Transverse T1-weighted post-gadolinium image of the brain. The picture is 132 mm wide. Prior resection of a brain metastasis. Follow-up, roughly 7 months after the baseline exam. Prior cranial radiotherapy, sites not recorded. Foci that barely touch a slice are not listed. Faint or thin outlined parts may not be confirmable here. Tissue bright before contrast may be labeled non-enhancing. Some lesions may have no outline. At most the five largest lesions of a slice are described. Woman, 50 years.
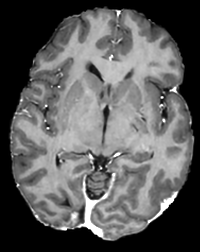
Findings: Postoperative cavity near the tentorium on the right, 13 × 8 mm. Near the tentorium on the right there is enhancement along the surgical cavity, 10 × 6 mm.
Impression: Enhancement along the surgical cavity near the tentorium on the right.